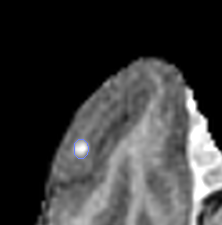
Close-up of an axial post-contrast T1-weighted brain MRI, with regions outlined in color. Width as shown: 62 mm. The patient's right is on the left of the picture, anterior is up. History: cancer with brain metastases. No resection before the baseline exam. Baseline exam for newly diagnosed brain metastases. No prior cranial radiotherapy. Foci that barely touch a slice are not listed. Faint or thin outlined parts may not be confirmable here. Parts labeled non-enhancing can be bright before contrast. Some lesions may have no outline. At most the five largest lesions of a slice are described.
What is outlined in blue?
A metastasis, 5 × 4 mm, lies in the right temporal lobe.